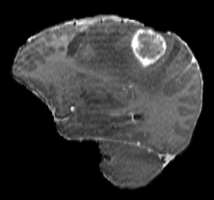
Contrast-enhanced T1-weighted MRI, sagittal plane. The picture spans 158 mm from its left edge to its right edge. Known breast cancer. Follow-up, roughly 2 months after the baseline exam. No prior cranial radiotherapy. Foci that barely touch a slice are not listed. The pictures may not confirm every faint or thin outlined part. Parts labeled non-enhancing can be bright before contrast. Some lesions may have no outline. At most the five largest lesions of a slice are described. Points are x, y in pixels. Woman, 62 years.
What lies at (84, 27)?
There is enhancing tissue at the cavity margin in the right frontal lobe, measuring 7 × 4 mm.